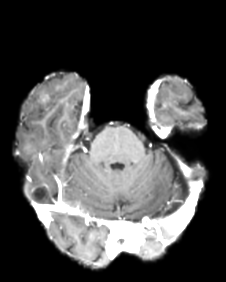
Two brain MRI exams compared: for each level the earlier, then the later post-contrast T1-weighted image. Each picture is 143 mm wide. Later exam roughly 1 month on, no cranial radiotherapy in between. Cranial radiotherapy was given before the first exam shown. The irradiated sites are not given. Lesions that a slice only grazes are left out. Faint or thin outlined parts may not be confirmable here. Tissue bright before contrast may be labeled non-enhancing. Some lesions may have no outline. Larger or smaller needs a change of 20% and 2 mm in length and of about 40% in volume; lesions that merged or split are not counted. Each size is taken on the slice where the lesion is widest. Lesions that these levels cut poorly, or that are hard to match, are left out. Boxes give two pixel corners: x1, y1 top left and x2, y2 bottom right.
Level 1, earlier: enhancement along the surgical cavity in the right temporal lobe, 12 mm, parts at box x1=32 y1=187 x2=36 y2=192 and box x1=41 y1=183 x2=50 y2=190.
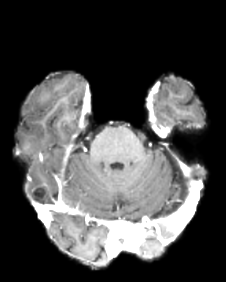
Level 1, later: the enhancement along the surgical cavity in the right temporal lobe measures 12 mm, previously 12 mm (volume 0.14 to 0.15 mL), parts at box x1=32 y1=188 x2=36 y2=192 and box x1=41 y1=184 x2=47 y2=186.
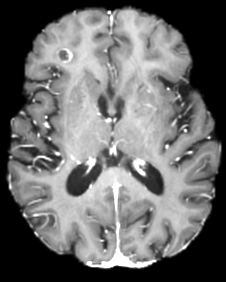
Level 2, earlier: lesion in the right frontal lobe, 11 mm, box x1=57 y1=46 x2=73 y2=62.
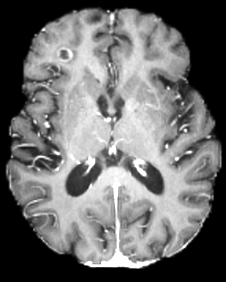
Level 2, later: the lesion in the right frontal lobe shows no clear change in size (11 mm, previously 11 mm), box x1=57 y1=47 x2=73 y2=63.
Findings: Outlined metastases on the whole exam apart from tissue at the site of surgery: one earlier, one now. Their volume is 0.43 mL, previously 0.42 mL. Among the lesions described: one stable.